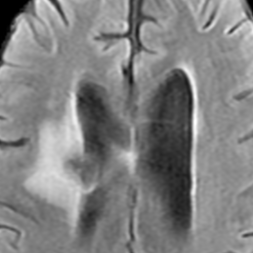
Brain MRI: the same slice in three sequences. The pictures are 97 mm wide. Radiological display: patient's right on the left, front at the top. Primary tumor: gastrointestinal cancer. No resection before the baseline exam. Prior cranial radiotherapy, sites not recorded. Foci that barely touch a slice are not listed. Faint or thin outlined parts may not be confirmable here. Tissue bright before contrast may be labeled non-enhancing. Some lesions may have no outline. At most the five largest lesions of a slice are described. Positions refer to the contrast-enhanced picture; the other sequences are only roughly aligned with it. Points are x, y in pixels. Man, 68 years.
T2 FLAIR image.
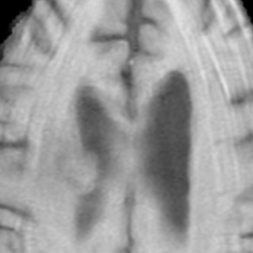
Pre-contrast T1-weighted image.
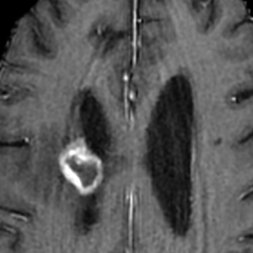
T1-weighted post-gadolinium image.
- There is an enhancing metastasis in the right cerebral hemisphere, measuring 23 × 17 mm. A non-enhancing core lies within it. Bright T2/FLAIR signal (edema or treatment change) of 44 × 24 mm surrounds it. Location in the picture: (84, 170).